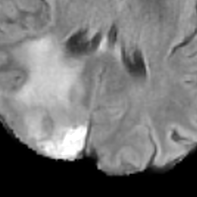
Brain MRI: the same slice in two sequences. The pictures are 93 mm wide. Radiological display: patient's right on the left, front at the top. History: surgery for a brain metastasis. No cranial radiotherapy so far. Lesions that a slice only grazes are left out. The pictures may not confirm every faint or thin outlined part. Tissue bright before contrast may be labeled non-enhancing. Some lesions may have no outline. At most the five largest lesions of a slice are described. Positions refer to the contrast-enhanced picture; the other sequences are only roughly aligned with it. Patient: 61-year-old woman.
FLAIR image.
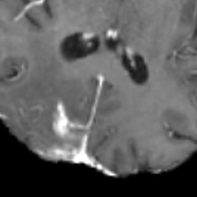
Post-contrast T1-weighted image.
{"cavity": "in the right parieto-occipital region, 16 × 9 mm, edema 55 × 38 mm", "lesion 1": "enhancement along the surgical cavity in the right parieto-occipital region, 30 × 21 mm in two parts, within the edema around the cavity"}